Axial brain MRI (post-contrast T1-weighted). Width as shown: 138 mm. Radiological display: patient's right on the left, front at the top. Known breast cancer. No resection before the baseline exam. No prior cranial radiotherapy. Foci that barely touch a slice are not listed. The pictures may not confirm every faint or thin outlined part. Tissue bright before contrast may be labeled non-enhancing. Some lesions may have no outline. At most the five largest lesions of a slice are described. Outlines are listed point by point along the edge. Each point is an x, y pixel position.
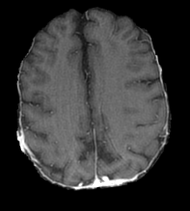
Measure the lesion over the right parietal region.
About 16 mm long and up to 6 mm thick.
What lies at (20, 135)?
Over the right parietal region there is a thin, surface-based enhancing metastasis, 16 mm long and up to 6 mm thick.
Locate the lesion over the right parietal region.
Outline 20,130 24,133 24,142 28,147 28,151 25,149 24,150 25,152 21,150 19,142 17,140 17,132 19,131 19,132.